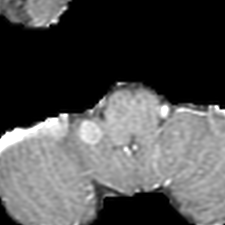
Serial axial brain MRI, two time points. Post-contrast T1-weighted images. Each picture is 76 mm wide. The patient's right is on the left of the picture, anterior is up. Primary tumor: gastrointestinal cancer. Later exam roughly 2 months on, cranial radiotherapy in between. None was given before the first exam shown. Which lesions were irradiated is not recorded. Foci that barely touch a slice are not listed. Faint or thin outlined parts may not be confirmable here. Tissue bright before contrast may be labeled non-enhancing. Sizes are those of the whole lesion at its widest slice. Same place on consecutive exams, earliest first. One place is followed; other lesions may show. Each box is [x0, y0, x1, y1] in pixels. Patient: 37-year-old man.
First exam: 10 × 8 mm, 0.30 mL, box [76, 120, 103, 145].
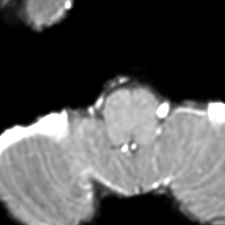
Second exam: 9 × 8 mm, 0.15 mL, faint, box [76, 120, 101, 144].
{"lesion": "metastasis in the right cerebellar hemisphere", "second exam": "measures 9 mm, previously 10 mm (volume 0.30 to 0.15 mL)"}